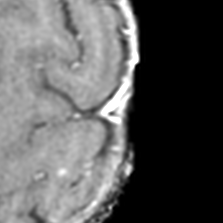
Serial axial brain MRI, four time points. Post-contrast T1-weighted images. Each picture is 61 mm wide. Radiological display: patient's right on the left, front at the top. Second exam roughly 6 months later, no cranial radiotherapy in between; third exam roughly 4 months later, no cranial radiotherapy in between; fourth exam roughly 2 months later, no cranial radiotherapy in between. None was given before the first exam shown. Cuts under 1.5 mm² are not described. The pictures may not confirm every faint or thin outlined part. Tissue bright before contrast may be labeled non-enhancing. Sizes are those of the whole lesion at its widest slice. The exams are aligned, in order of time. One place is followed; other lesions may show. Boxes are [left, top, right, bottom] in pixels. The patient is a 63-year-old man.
First exam: 3 mm, 0.01 mL, box [56, 168, 66, 177].
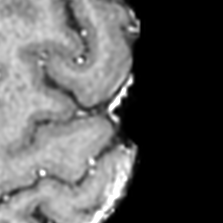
Second exam: no lesion outlined at this place.
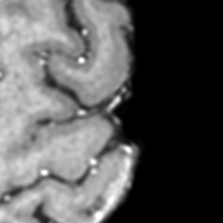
Third exam: no lesion outlined at this place.
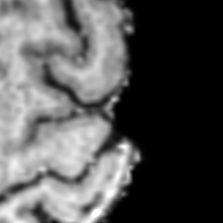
Fourth exam: no lesion outlined at this place.
The images follow a lesion in the left frontoparietal region. On the second exam, it is not outlined any more (3 mm before). On the third exam, it still has no outline. On the fourth exam, it still has no outline.